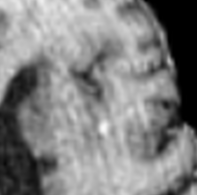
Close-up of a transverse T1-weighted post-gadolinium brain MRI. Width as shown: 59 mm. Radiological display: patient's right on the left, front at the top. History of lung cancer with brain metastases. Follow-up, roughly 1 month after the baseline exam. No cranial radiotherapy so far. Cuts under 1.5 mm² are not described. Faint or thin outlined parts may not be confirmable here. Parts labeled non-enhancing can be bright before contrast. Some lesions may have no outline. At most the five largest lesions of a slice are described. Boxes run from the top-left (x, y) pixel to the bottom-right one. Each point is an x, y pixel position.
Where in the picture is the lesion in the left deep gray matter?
Box (34, 149) to (39, 156).
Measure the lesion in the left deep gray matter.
About 2 mm.
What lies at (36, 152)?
In the left deep gray matter there is an enhancing nodule, 2 mm.